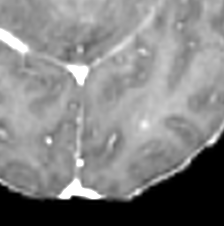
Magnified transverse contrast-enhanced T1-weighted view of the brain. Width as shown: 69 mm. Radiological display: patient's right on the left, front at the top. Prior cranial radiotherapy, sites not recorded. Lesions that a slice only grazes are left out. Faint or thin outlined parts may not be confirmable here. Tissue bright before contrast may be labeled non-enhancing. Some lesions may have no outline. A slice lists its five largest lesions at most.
An enhancing nodule, 4 mm, lies in the left temporo-occipital region.